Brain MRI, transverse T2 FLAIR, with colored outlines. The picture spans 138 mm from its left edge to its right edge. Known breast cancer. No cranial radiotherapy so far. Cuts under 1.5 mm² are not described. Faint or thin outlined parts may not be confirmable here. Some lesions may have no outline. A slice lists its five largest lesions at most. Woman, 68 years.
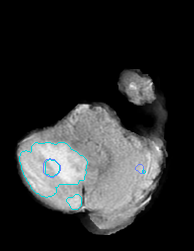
Blue: tumor; cyan: edema.
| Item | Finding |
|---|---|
| Outlined lesions | 2 |
| Lesion 1 | metastasis in the right cerebellar hemisphere, 13 × 12 mm, edema 48 × 40 mm |
| Lesion 2 | metastasis near the tentorium on the left, 6 × 6 mm |